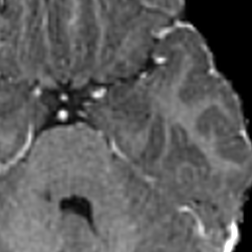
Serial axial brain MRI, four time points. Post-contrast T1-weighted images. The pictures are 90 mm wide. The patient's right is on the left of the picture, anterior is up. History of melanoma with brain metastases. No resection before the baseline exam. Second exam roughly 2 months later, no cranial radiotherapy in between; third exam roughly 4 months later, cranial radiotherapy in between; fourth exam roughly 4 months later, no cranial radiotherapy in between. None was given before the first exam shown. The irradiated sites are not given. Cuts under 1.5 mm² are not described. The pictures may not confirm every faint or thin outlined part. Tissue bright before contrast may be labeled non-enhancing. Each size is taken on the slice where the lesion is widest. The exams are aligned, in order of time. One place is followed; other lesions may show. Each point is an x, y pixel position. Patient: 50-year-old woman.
First exam: no lesion outlined at this place.
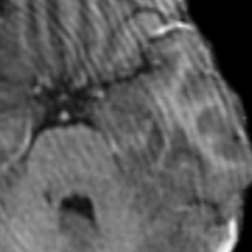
Second exam: no lesion outlined at this place.
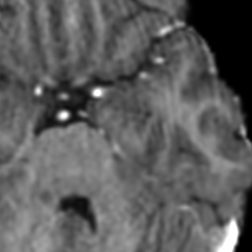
Third exam: no lesion outlined at this place.
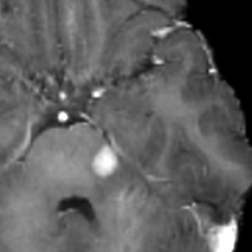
Fourth exam: 12 × 10 mm, 0.50 mL, (105, 161).
- A lesion in the left side of the brainstem is followed.
- On the second exam, it has no outline yet.
- On the third exam, it has no outline yet.
- On the fourth exam, it has newly appeared (12 mm).